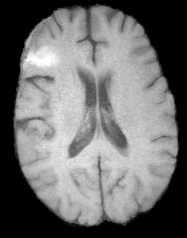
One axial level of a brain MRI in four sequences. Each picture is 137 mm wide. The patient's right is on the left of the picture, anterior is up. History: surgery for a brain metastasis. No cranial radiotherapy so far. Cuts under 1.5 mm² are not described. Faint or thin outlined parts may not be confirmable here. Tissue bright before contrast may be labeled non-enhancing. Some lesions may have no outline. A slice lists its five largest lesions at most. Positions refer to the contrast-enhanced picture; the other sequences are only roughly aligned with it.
Unenhanced T1-weighted image.
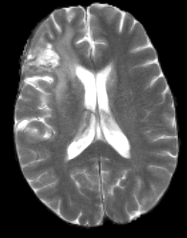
T2-weighted image.
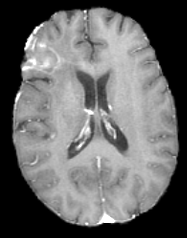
Post-contrast T1-weighted image.
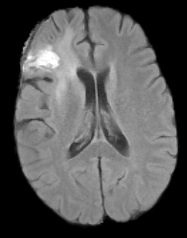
T2 FLAIR image.
{"cavity": "in the right frontal lobe, 24 × 17 mm, edema 57 × 25 mm", "lesion 1": "enhancing tissue at the cavity margin in the right frontal lobe, 30 × 28 mm in two parts, touched by the same edema"}